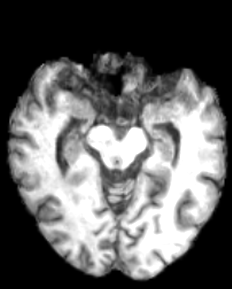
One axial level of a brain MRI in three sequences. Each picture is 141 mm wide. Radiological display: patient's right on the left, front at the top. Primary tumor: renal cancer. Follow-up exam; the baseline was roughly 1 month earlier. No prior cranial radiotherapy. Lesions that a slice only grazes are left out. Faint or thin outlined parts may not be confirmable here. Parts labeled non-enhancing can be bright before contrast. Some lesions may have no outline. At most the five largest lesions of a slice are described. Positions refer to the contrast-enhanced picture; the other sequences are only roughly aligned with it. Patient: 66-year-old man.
Pre-contrast T1-weighted image.
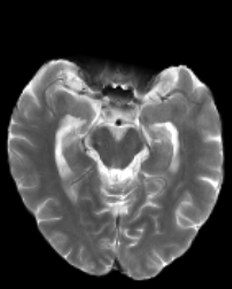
T2-weighted image.
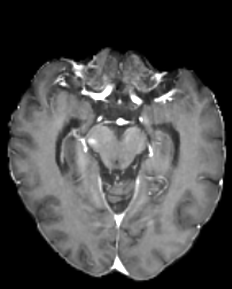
T1-weighted post-gadolinium image.
{"lesion 1": "enhancing metastasis in the right cerebral hemisphere, 6 × 5 mm"}